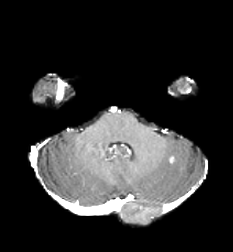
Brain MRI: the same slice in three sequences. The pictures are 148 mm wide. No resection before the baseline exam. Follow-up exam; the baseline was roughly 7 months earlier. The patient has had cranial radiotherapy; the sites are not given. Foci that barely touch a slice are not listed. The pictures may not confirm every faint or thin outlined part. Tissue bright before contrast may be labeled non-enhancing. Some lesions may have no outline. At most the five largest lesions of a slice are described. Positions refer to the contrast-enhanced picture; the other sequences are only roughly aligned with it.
T1-weighted post-gadolinium image.
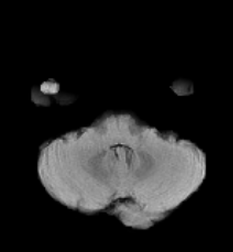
T2 FLAIR image.
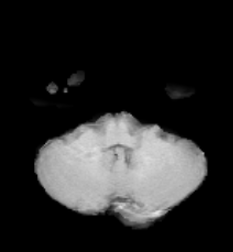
Unenhanced T1-weighted image.
- There is an enhancing metastasis in the left cerebellar hemisphere, measuring 6 × 5 mm. No surrounding edema is seen on this slice.